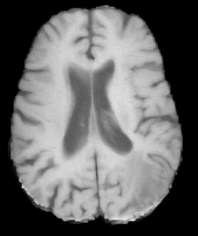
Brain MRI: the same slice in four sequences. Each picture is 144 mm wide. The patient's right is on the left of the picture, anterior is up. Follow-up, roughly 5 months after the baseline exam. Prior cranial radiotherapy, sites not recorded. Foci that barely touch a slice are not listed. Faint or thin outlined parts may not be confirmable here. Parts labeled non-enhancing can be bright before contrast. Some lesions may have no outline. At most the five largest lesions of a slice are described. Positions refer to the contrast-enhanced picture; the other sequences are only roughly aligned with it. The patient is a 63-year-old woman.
Unenhanced T1-weighted image.
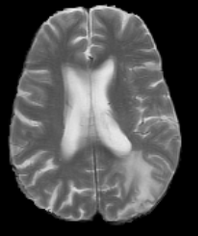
T2-weighted image.
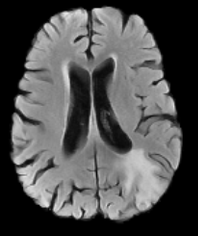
T2 FLAIR image.
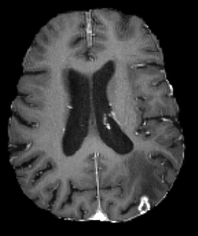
Post-contrast T1-weighted image.
A metastatic lesion in the left parieto-occipital region measures 14 × 9 mm. It has a non-enhancing center. T2/FLAIR-bright signal around it, in keeping with edema, spans 44 × 31 mm.